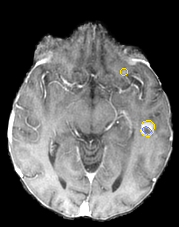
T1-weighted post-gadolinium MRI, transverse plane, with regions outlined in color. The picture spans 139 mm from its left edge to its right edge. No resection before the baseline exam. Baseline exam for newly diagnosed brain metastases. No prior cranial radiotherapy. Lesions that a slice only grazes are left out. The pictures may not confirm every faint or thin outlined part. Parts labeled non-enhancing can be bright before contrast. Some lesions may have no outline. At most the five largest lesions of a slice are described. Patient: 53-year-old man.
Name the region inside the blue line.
The non-enhancing core, 7 × 5 mm.
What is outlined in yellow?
There is a lesion in the left frontotemporal region, measuring 5 × 5 mm. It is faint on this slice. There is a metastasis in the left temporal lobe, measuring 12 × 11 mm. It has a non-enhancing center.